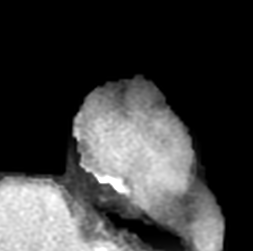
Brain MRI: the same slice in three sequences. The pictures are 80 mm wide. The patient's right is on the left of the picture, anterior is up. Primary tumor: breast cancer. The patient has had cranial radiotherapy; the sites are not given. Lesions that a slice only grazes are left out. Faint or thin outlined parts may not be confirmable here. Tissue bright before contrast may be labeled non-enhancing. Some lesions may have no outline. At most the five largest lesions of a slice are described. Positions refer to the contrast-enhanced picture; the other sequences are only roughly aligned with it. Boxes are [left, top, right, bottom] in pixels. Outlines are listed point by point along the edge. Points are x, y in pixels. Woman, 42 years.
Unenhanced T1-weighted image.
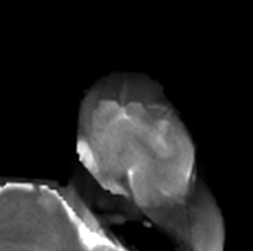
T2-weighted image.
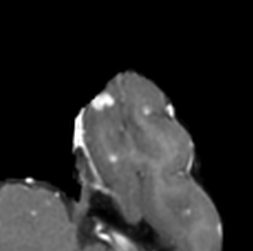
Contrast-enhanced T1-weighted image.
{"lesion 1": "metastasis in the left temporal region, 7 × 5 mm; outline 106,92 114,99 114,104 106,106 103,110 95,110 92,100", "lesion 2": "enhancing metastasis in the left temporal lobe, 3 mm; box [110, 154, 117, 163]", "lesion 3": "enhancing nodule in the left temporal lobe, 3 mm; box [143, 108, 150, 115]"}